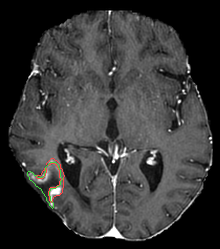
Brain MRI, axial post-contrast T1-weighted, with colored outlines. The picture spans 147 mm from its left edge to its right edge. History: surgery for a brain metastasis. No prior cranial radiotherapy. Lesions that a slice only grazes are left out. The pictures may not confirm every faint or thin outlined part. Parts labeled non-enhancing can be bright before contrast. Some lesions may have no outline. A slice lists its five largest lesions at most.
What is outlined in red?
Enhancement along the surgical cavity, 29 × 18 mm in two parts, lies in the right cerebral hemisphere.
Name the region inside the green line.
There is a surgical cavity in the right cerebral hemisphere, 30 × 23 mm on this slice.